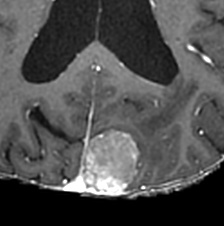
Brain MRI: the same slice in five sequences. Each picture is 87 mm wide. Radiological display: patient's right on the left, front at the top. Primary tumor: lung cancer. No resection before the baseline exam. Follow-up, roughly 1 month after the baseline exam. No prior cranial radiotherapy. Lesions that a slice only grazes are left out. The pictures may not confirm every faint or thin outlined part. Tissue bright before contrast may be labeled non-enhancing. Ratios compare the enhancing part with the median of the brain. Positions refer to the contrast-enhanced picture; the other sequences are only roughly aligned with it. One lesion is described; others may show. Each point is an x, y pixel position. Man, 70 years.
Contrast-enhanced T1-weighted image.
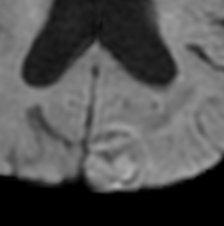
Diffusion-weighted image.
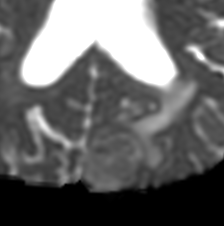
ADC map.
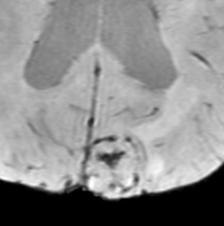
Susceptibility-weighted image.
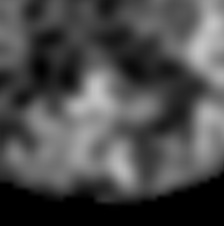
Arterial spin labeling perfusion image.
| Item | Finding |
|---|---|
| Lesion | enhancing lesion in the left parieto-occipital region, 27 × 24 mm; (111, 159) |
| ADC | ratio 1.1 |
| Perfusion | ratio 1.4 |